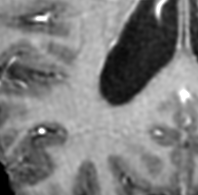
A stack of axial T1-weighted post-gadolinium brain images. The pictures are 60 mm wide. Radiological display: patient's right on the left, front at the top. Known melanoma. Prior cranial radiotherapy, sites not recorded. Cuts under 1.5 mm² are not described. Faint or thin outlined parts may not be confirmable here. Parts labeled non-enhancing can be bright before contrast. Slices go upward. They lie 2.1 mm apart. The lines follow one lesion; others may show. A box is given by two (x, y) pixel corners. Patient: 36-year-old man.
Slice 1: the lesion has no outline here.
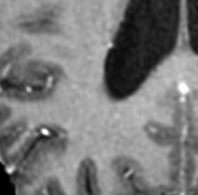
Slice 2: 3 mm, box (114, 114)-(122, 121).
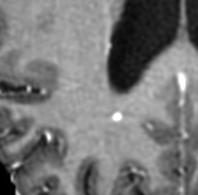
Slice 3: 4 mm, box (110, 112)-(122, 124).
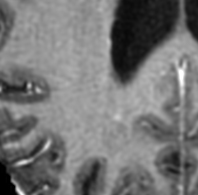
Slice 4: 4 mm in two parts, faint, parts at box (114, 116)-(120, 121) and box (117, 109)-(123, 114).
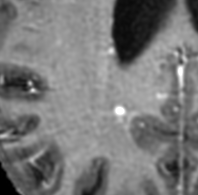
Slice 5: 5 mm, box (114, 103)-(125, 118).
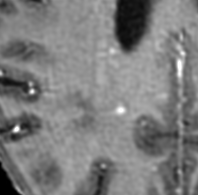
Slice 6: 4 mm, box (116, 103)-(123, 114).
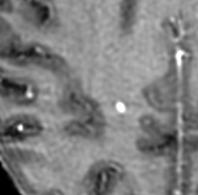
Slice 7: 4 mm, box (114, 101)-(125, 114).
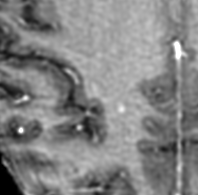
Slice 8: 3 mm, box (117, 103)-(123, 114).
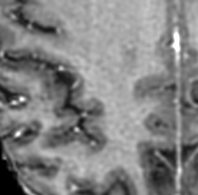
Slice 9: the lesion has no outline here.
The images show an enhancing nodule in the right parietal lobe. It measures 5 mm in the axial plane and 16 mm in total height, with a volume of 0.12 mL.